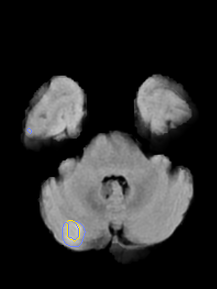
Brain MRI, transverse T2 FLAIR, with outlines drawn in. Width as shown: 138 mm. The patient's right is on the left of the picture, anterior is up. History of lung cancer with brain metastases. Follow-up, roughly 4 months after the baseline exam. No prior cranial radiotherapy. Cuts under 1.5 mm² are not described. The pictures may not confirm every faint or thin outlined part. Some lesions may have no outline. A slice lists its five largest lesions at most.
Yellow: tumor; blue: edema.
There is a lesion in the right cerebellar hemisphere, measuring 13 × 9 mm. T2/FLAIR-bright signal around it, in keeping with edema, spans 17 × 15 mm.